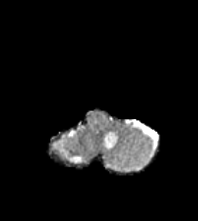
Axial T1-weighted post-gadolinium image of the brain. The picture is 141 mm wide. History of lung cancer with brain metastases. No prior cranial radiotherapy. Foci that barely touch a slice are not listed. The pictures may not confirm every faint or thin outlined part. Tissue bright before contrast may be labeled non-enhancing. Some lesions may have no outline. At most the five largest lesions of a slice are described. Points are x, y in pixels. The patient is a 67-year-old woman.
Two lesions are outlined on this slice. An enhancing lesion, 9 × 5 mm, lies in the right cerebellar hemisphere. In the picture: (75, 159). An enhancing metastasis in the left cerebellar hemisphere measures 13 × 10 mm. Position: (110, 140).